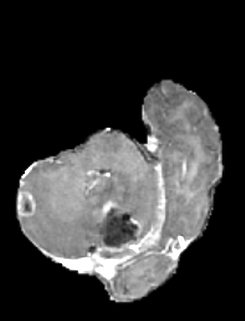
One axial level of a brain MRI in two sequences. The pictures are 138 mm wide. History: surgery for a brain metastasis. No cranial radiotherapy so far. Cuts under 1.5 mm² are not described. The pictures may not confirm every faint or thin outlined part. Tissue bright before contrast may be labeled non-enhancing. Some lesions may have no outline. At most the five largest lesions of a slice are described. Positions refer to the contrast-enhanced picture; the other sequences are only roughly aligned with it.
T1-weighted post-gadolinium image.
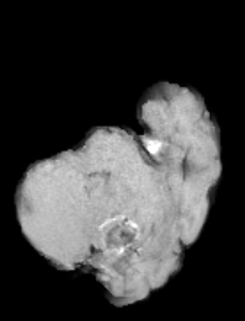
Pre-contrast T1-weighted image.
There is a surgical cavity in the left cerebellar hemisphere, 27 × 23 mm on this slice. An enhancing lesion in the right cerebellar hemisphere measures 16 × 13 mm. It is ring-enhancing. There is enhancement along the surgical cavity in the left medial cerebellum, measuring 12 × 6 mm. There is enhancement along the surgical cavity in the left cerebellar hemisphere, measuring 7 × 3 mm.